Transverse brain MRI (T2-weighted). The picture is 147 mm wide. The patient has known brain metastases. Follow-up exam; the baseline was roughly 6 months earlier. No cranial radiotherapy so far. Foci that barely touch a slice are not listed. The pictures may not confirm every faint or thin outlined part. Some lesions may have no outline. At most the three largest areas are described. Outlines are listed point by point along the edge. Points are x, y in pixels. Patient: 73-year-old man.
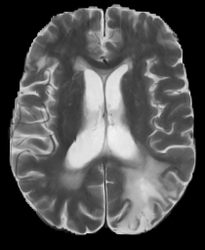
Findings: An area of bright signal 25 × 20 mm across, in keeping with edema, touches no outlined lesion on this slice. Extent of the bright signal: outline (167, 161) (171, 163) (167, 177) (177, 185) (175, 188) (165, 186) (160, 187) (151, 182) (145, 174) (155, 171) (159, 166) (159, 162). An area of bright signal 4 mm across, in keeping with edema, touches no outlined lesion on this slice. Extent of the bright signal: outline (92, 52) (98, 52) (98, 54) (97, 56) (95, 56) (93, 55).